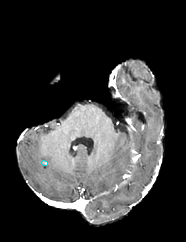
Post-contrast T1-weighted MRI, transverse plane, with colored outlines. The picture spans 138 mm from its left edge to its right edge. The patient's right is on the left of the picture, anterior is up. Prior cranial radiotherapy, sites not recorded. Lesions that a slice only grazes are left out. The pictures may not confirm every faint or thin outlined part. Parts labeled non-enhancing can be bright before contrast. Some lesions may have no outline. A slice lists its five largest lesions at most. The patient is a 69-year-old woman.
Cyan: tumor.
{"lesion 1": "metastasis in the right cerebellar hemisphere, 4 mm"}